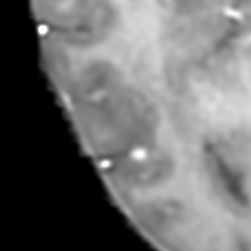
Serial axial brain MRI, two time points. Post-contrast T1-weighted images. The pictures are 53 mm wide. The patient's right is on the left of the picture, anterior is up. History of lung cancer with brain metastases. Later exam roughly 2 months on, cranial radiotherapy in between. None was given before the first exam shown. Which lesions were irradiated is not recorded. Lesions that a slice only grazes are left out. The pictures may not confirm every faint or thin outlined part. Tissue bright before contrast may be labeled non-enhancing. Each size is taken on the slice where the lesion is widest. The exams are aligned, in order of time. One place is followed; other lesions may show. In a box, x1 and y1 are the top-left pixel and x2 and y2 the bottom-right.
First exam: 4 mm, 0.03 mL, box x1=130 y1=147 x2=144 y2=164.
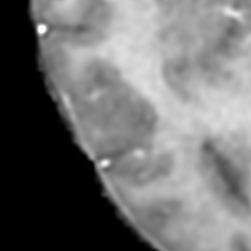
Second exam: 3 mm, 0.009 mL, box x1=131 y1=150 x2=144 y2=160.
{"lesion": "metastasis in the right temporo-occipital region", "second exam": "measures 3 mm, previously 4 mm (volume 0.03 to 0.009 mL)"}